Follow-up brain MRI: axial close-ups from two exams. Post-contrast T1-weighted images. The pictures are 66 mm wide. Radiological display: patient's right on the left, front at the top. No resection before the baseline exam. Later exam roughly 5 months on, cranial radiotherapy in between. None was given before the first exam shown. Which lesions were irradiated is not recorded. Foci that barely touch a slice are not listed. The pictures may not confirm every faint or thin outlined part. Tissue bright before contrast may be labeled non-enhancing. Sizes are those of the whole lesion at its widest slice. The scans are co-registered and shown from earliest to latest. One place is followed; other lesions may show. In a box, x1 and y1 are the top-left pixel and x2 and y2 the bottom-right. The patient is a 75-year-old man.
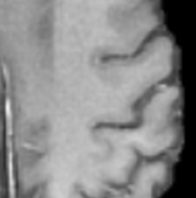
First exam: no lesion outlined at this place.
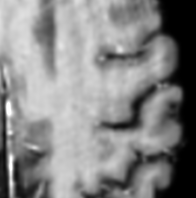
Second exam: 3 mm, 0.02 mL, box x1=116 y1=45 x2=124 y2=54.
Target: a lesion in the left frontal lobe. On the second exam, it is new, measuring 3 mm.